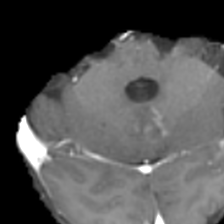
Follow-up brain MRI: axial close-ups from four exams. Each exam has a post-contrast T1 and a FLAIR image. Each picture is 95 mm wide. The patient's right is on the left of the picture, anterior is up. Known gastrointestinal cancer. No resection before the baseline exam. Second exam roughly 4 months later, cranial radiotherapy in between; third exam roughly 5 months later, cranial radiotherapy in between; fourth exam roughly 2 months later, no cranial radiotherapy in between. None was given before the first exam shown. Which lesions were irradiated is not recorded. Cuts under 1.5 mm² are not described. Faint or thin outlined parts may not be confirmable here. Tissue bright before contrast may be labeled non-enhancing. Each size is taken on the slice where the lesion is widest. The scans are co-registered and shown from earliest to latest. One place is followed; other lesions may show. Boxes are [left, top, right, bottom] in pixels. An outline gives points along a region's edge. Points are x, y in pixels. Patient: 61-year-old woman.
First exam: 16 × 5 mm, 0.36 mL in four parts, faint, parts at outline 150,105 154,105 163,116 163,124 169,136 163,136 162,131 154,124 154,114 149,109 and box [143, 122, 153, 135] and box [133, 125, 138, 131].
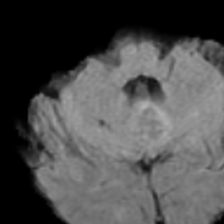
First exam, FLAIR: edema 10 × 4 mm at this level, 0.52 mL in all.
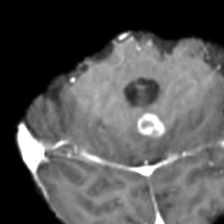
Second exam: 14 × 10 mm, 0.56 mL, box [135, 113, 166, 137].
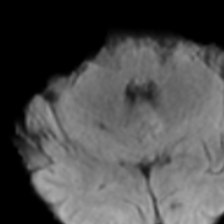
Second exam, FLAIR: no edema outlined at this level.
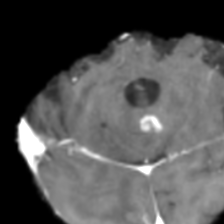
Third exam: 12 × 11 mm, 0.33 mL, box [138, 116, 164, 140].
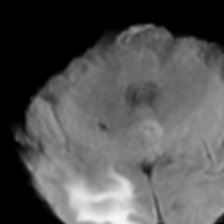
Third exam, FLAIR: no edema outlined at this level.
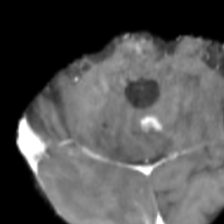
Fourth exam: 11 × 8 mm, 0.32 mL, box [141, 116, 163, 133].
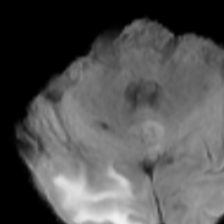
Fourth exam, FLAIR: no edema outlined at this level.
- A lesion in the cerebellum near the midline is followed.
- On the second exam, it has a volume of 0.56 mL, previously 0.36 mL.
- On the third exam, it measures 12 mm against 14 mm before (volume 0.56 to 0.33 mL).
- On the fourth exam, it measures 11 mm, previously 12 mm (volume 0.33 to 0.32 mL).